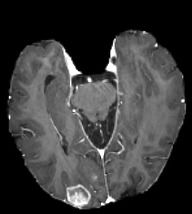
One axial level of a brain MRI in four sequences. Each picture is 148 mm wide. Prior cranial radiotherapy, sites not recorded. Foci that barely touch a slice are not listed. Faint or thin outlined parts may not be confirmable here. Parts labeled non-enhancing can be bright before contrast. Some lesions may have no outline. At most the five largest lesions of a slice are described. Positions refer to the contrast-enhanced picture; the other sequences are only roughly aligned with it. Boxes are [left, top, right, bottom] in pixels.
Post-contrast T1-weighted image.
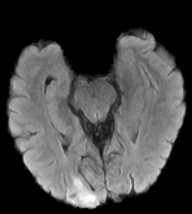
FLAIR image.
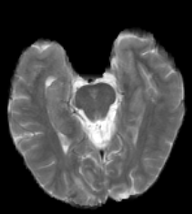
T2-weighted image.
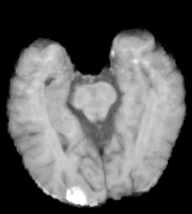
Pre-contrast T1-weighted image.
- Two lesions are outlined on this slice.
- In the right parieto-occipital region there is a metastatic lesion, 21 × 18 mm. It has a part labeled non-enhancing. Edema of 29 × 13 mm is outlined next to it on this slice. Location in the picture: box [66, 185, 91, 208].
- In the right parieto-occipital region there is an enhancing metastasis, 5 × 5 mm. Bright T2/FLAIR signal (edema or treatment change) of 7 × 6 mm is outlined beside it. In the picture: box [91, 174, 98, 180].